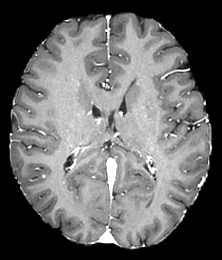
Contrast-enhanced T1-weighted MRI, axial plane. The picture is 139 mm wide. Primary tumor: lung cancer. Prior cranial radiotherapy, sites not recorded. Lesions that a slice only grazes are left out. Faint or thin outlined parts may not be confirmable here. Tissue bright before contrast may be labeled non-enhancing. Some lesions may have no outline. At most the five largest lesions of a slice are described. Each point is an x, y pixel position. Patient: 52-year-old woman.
Findings: An enhancing metastasis in the right temporoparietal region measures 4 mm. Position: (43, 176).
Impression: Enhancing lesion in the right temporoparietal region.